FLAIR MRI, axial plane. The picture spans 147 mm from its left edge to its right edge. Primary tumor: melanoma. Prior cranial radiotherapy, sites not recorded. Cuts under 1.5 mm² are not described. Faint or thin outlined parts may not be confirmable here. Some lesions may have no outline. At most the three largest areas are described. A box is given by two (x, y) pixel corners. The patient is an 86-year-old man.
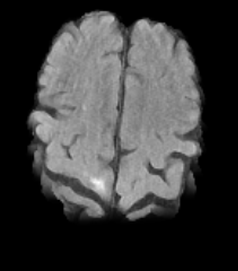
Edema of 14 × 9 mm surrounds a 6 × 5 mm lesion in the right frontoparietal region. Extent of the bright signal: box (90, 176)-(108, 194).